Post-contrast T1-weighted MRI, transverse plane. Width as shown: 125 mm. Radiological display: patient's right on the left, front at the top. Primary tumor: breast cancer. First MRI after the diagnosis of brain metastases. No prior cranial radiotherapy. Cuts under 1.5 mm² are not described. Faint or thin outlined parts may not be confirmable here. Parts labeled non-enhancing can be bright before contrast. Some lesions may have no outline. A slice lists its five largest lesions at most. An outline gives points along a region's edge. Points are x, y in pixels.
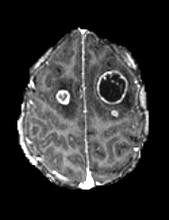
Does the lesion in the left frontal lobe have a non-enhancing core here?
Yes, a non-enhancing core is outlined in it.
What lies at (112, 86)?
In the left frontal lobe there is a ring-enhancing lesion, 27 × 24 mm. It is ring-enhancing.
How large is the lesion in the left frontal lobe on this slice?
About 27 × 24 mm.